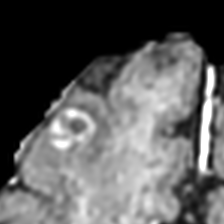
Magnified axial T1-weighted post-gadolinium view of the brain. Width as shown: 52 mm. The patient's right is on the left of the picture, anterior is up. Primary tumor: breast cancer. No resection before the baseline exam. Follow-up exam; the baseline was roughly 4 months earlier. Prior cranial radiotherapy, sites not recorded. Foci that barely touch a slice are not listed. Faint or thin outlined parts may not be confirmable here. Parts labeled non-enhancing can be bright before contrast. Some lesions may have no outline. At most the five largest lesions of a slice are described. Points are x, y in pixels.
- There is an enhancing lesion in the right frontal lobe, measuring 12 × 9 mm. It has a non-enhancing center. Location in the picture: (71, 127).